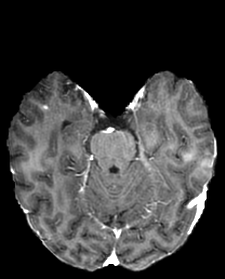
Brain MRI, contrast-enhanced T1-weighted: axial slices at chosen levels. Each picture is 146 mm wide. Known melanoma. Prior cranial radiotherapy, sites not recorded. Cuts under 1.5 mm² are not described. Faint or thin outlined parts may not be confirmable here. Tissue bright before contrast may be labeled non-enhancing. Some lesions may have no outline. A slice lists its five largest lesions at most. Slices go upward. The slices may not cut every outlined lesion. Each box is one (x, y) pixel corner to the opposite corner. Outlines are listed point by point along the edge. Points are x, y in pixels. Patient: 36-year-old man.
Slice 1: Lesion in the right temporal lobe, 5 × 4 mm, outline 43,105 47,105 49,107 48,112 45,112 44,110 41,109; lesion near the tentorium on the right, 2 mm, box (83, 245) to (85, 247); enhancing metastasis near the midline, 2 mm, box (104, 237) to (106, 239); metastatic lesion in the left temporal lobe, 2 mm, box (155, 108) to (157, 110).
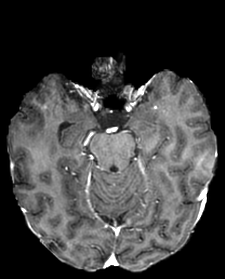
Slice 2: Metastasis in the right temporal lobe, 4 mm, box (41, 105) to (47, 111); lesion near the tentorium on the right, 6 × 3 mm in two parts, parts at box (83, 244) to (85, 248) and box (84, 249) to (88, 253); lesion in the left temporal lobe, 4 mm, box (152, 106) to (158, 110).
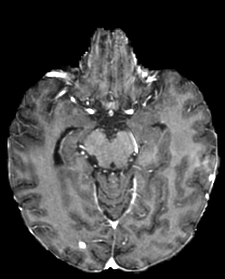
Slice 3: Lesion near the tentorium on the right, 9 × 6 mm, outline 80,240 85,242 85,247 87,250 86,253 82,249 78,248 78,242.
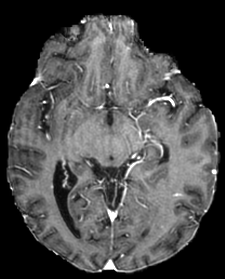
Slice 4: Metastasis in the right temporal lobe, 2 mm, box (51, 185) to (53, 188); faint lesion in the left frontal lobe, 2 mm, box (135, 70) to (137, 72); lesion in the left temporo-occipital region, 2 mm, box (160, 225) to (163, 228); enhancing nodule in the left temporal lobe, 6 × 5 mm, outline 177,192 183,195 179,199 173,197 174,193.
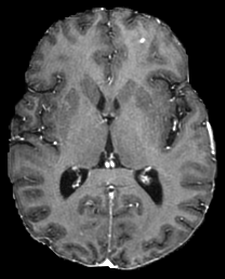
Slice 5: Lesion in the right parieto-occipital region, 2 mm, box (80, 232) to (83, 235); faint lesion near the midline, 2 mm, box (114, 175) to (117, 178); enhancing metastasis in the left frontal lobe, 5 × 4 mm, outline 141,38 146,39 145,43 139,43.
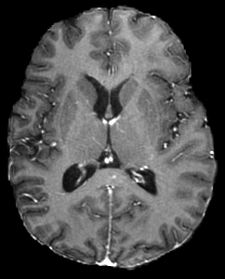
Slice 6: Enhancing lesion near the midline, 4 mm, box (112, 175) to (118, 180).
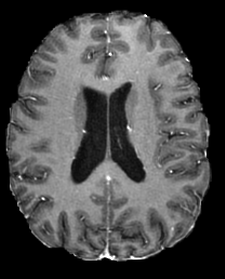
Slice 7: Enhancing metastasis in the right parietal lobe, 3 mm, box (76, 190) to (79, 194); lesion in the left deep gray matter, 5 × 3 mm, outline 130,127 133,128 133,135 129,132; faint lesion in the left fronto-insular region, 2 mm, box (136, 72) to (138, 74); lesion in the left parieto-occipital region, 4 mm, box (170, 227) to (175, 232).
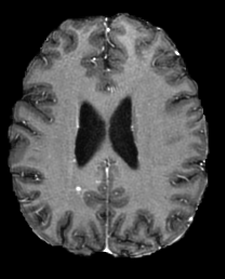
Slice 8: Lesion in the right frontoparietal region, 2 mm, box (49, 156) to (51, 158); enhancing metastasis in the right cerebral hemisphere, 2 mm, box (73, 159) to (76, 162); enhancing lesion in the right parietal lobe, 5 mm, box (76, 185) to (81, 192); enhancing nodule near the midline, 5 mm, box (95, 180) to (102, 184).
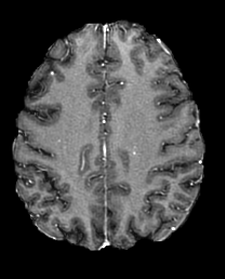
Slice 9: Metastasis in the right frontal lobe, 4 mm, box (50, 70) to (55, 76); faint lesion in the right frontal lobe, 2 mm, box (58, 140) to (61, 143); metastatic lesion in the right frontoparietal region, 2 mm, box (75, 188) to (77, 191); enhancing lesion in the left frontoparietal region, 3 mm, box (133, 151) to (136, 155); faint lesion in the left frontoparietal region, 2 mm, box (133, 145) to (136, 148).
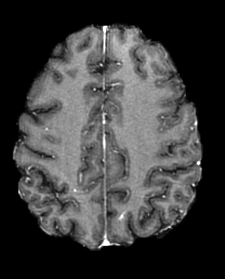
Slice 10: Enhancing nodule in the right frontal lobe, 3 mm, box (45, 128) to (49, 131); lesion in the right frontal lobe, 2 mm, box (63, 127) to (66, 130); lesion in the right frontoparietal region, 4 mm, box (73, 188) to (78, 192); lesion in the left parietal lobe, 7 × 4 mm, outline 123,212 125,212 124,218 122,221 119,221 118,220 118,217 119,217.
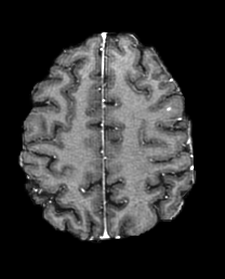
Slice 11: Metastatic lesion in the paramedian frontal region, 5 mm, box (106, 138) to (111, 145); faint lesion in the left frontoparietal region, 2 mm, box (139, 152) to (141, 154); metastatic lesion in the left frontal lobe, 4 mm, box (166, 107) to (172, 111).
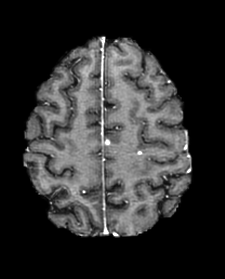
Slice 12: Lesion in the paramedian frontal region, 6 × 4 mm, outline 106,137 112,140 109,147 105,145; enhancing lesion in the left frontoparietal region, 4 mm, box (137, 150) to (143, 156).
- Outlined metastases on these slices: 29.
- The largest by volume, 9 × 6 mm, is near the tentorium on the right.